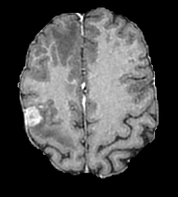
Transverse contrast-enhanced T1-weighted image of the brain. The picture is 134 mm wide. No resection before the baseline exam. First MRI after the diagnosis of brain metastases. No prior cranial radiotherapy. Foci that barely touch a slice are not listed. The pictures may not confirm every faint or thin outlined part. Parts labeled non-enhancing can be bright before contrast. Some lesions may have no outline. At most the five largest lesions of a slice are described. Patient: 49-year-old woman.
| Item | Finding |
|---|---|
| Lesions on this slice | 2 |
| Lesion 1 | enhancing lesion in the right frontal lobe, 17 × 15 mm, small non-enhancing parts |
| Lesion 2 | enhancing metastasis in the right frontal lobe, 6 × 5 mm |